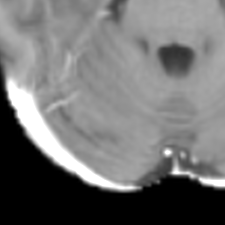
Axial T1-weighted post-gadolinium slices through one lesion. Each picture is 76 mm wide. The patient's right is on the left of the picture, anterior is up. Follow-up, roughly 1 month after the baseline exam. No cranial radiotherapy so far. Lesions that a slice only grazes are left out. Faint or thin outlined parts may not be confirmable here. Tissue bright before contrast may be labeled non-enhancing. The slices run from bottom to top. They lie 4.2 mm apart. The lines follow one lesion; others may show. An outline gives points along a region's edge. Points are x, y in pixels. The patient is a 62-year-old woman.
Slice 1: the lesion has no outline here.
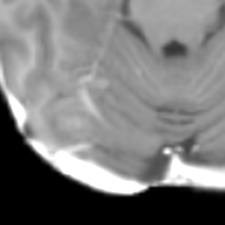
Slice 2: 11 × 8 mm, faint, outline (78, 116) (89, 121) (91, 130) (88, 137) (71, 137) (64, 130) (62, 119).
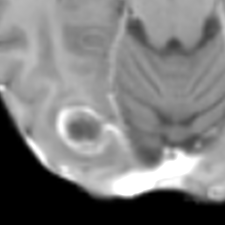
Slice 3: 20 × 16 mm, with a non-enhancing core, outline (66, 105) (89, 105) (101, 112) (110, 125) (110, 140) (101, 153) (86, 158) (60, 139) (55, 119).
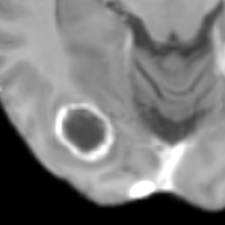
Slice 4: 23 × 18 mm, with a non-enhancing core, outline (76, 100) (94, 103) (112, 121) (117, 140) (102, 160) (76, 159) (55, 136) (56, 112).
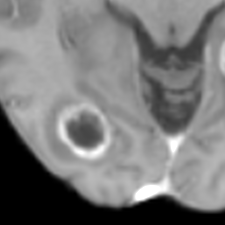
Slice 5: 22 × 17 mm, with a non-enhancing core, outline (78, 103) (94, 103) (110, 121) (112, 144) (102, 158) (78, 158) (55, 130) (64, 106).
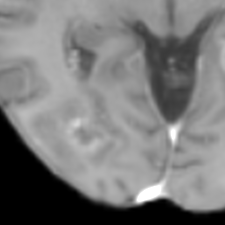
Slice 6: 12 × 10 mm, faint, outline (77, 118) (88, 118) (90, 124) (95, 127) (100, 140) (95, 147) (83, 147) (70, 140) (68, 127) (70, 121).
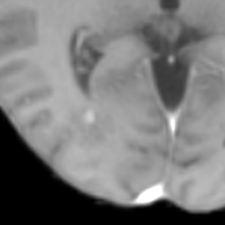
Slice 7: the lesion has no outline here.
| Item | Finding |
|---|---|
| Lesion | ring-enhancing lesion in the right temporo-occipital region |
| Size | 23 × 18 mm axial, 20 mm high, 4.0 mL |
| Non-enhancing core | 38% |